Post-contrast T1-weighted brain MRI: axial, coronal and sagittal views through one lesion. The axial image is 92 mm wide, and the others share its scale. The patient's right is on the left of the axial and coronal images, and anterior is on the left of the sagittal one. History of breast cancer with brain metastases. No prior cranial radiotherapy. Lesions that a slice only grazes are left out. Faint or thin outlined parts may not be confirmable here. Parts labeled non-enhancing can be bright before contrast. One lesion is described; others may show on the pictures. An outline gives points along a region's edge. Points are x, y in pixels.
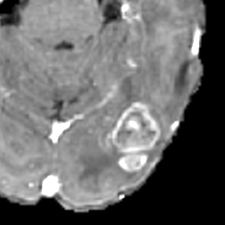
Axial: 29 × 24 mm, outline (132, 102) (148, 104) (162, 134) (141, 171) (125, 171) (115, 150) (109, 145) (102, 149) (102, 137).
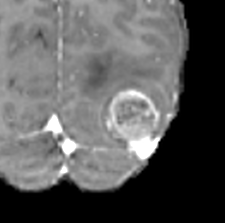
Coronal: 26 × 25 mm, outline (120, 90) (143, 92) (161, 111) (160, 126) (151, 134) (150, 142) (140, 149) (131, 149) (122, 138) (112, 137) (110, 130) (107, 141) (102, 136) (107, 105).
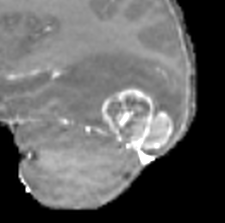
Sagittal: 32 × 22 mm, outline (128, 86) (143, 90) (158, 112) (170, 115) (175, 133) (164, 148) (135, 149) (104, 124) (104, 99).
There is an enhancing lesion near the tentorium on the left. It measures 29 × 24 mm in the axial plane and 26 mm in total height, with a volume of 6.8 mL. About 27% of the lesion does not enhance.